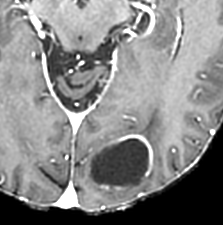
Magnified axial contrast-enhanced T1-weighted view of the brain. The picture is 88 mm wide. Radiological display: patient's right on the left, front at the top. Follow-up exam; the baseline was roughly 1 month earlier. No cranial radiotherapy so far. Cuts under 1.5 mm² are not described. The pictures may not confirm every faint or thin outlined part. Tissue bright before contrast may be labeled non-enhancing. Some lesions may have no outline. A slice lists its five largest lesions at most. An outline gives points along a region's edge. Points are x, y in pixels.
{"lesion 1": "largely non-enhancing lesion in the left cerebral hemisphere, 27 × 22 mm, rim-enhancing; outline 127,132 150,140 154,170 135,192 105,192 91,180 89,162 100,146"}